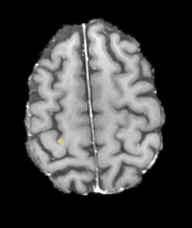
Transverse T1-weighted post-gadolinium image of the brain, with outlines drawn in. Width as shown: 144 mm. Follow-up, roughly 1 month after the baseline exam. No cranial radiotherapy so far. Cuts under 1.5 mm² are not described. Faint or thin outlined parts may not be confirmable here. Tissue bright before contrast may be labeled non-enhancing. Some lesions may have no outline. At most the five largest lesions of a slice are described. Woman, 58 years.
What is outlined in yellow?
A poorly enhancing lesion in the right frontoparietal region measures 2 mm.